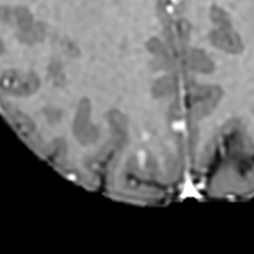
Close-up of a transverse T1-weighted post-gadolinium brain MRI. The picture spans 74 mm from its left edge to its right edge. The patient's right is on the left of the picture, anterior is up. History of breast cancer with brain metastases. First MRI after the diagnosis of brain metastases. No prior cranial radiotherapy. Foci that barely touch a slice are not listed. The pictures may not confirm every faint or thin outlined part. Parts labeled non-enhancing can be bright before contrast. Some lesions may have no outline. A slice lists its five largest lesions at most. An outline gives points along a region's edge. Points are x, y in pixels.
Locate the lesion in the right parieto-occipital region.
Outline 138,150 147,152 147,161 143,168 138,166 135,154.
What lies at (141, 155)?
An enhancing metastasis, 5 × 4 mm, lies in the right parieto-occipital region.
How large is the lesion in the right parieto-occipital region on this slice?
About 5 × 4 mm.